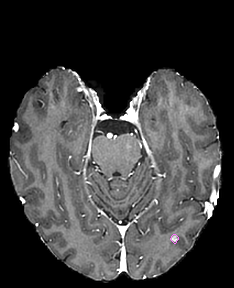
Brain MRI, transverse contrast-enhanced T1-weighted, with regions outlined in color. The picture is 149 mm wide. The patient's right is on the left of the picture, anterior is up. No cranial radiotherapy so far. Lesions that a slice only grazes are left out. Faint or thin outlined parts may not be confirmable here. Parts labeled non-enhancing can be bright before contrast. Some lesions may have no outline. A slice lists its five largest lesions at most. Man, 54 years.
Magenta: tumor.
{"lesion 1": "metastasis in the left temporo-occipital region, 5 × 5 mm"}